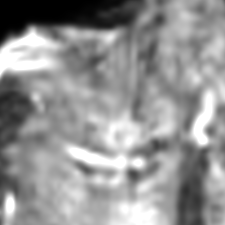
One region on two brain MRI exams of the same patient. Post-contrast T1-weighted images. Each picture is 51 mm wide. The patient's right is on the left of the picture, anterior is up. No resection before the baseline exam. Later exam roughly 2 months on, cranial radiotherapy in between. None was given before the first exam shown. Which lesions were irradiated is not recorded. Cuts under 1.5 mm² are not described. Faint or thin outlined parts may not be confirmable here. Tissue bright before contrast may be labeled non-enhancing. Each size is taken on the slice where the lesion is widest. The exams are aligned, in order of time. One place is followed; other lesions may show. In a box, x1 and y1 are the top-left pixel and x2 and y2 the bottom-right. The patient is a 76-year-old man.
First exam: 11 × 9 mm, 0.30 mL, box x1=100 y1=118 x2=145 y2=159.
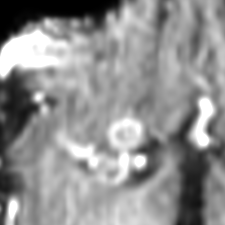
Second exam: 10 × 8 mm, 0.28 mL, box x1=106 y1=118 x2=140 y2=150.
Findings: Target: a lesion in the right cerebral hemisphere. On the second exam, it measures 10 mm against 11 mm before (volume 0.30 to 0.28 mL).